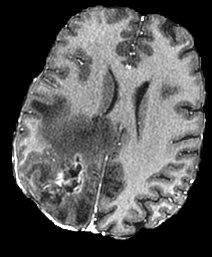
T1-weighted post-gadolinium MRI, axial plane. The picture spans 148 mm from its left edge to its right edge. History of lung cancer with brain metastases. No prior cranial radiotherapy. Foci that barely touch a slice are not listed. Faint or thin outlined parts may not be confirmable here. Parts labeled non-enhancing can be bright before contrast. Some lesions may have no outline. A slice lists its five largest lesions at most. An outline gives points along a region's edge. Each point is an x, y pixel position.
{"cavity": "in the right parietal lobe, 38 × 17 mm; parts at outline 72,161 74,164 81,164 82,166 81,175 77,179 81,185 77,186 73,193 60,193 54,197 52,200 52,206 47,208 42,203 41,195 49,193 57,183 60,185 63,183 63,168 and outline 76,157 79,157 79,162 76,162 75,159", "lesion 1": "enhancement along the surgical cavity in the right parietal lobe, 31 × 22 mm in three parts; parts at outline 59,171 63,172 63,184 62,185 58,184 54,185 53,182 and outline 66,193 70,193 70,195 67,196 and outline 75,153 82,154 86,165 86,171 84,173 85,186 81,193 72,194 74,191 74,187 81,184 81,183 77,180 77,177 81,174 81,165 72,163"}